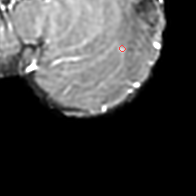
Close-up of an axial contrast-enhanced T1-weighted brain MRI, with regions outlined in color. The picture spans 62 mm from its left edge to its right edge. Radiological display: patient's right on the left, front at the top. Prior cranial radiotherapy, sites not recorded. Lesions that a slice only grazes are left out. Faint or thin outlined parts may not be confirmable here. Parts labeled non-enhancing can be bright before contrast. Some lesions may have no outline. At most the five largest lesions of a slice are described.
Red: tumor.
- An enhancing metastasis, 2 mm, lies in the left cerebellar hemisphere.